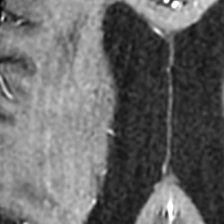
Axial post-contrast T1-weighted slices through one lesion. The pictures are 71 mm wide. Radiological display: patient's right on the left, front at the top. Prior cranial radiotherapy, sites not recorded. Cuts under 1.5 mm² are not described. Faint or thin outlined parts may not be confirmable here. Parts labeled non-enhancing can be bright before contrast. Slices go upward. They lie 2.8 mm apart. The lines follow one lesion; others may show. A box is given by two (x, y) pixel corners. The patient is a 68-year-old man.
Slice 1: the lesion has no outline here.
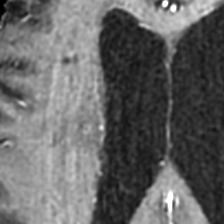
Slice 2: 4 mm, faint, box (83, 123)-(90, 134).
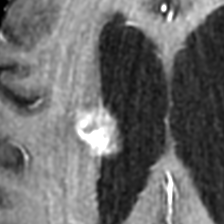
Slice 3: 18 × 15 mm, box (74, 105)-(119, 156).
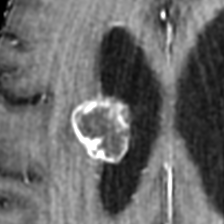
Slice 4: 23 × 20 mm, with a non-enhancing core, box (72, 94)-(132, 165).
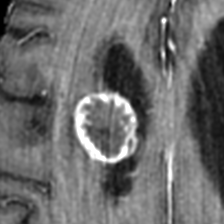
Slice 5: 24 × 20 mm, with a non-enhancing core, box (72, 92)-(139, 165).
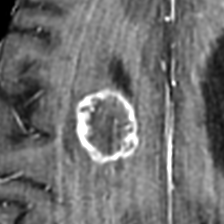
Slice 6: 25 × 22 mm, with a non-enhancing core, box (74, 88)-(139, 165).
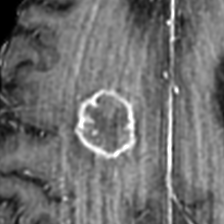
Slice 7: 23 × 21 mm, with a non-enhancing core, box (74, 88)-(134, 159).
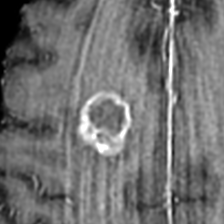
Slice 8: 21 × 17 mm, with a non-enhancing core, box (79, 92)-(132, 156).
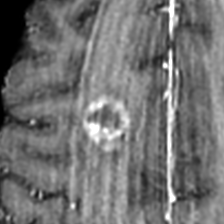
Slice 9: 19 × 16 mm, with a non-enhancing core, box (81, 94)-(130, 152).
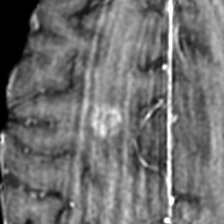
Slice 10: 12 × 11 mm, box (90, 105)-(123, 139).
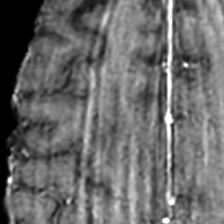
Slice 11: the lesion has no outline here.
There is a ring-enhancing lesion in the right cerebral hemisphere. It measures 25 × 22 mm in the axial plane and 25 mm in total height, with a volume of 5.9 mL. About 39% of the lesion does not enhance.